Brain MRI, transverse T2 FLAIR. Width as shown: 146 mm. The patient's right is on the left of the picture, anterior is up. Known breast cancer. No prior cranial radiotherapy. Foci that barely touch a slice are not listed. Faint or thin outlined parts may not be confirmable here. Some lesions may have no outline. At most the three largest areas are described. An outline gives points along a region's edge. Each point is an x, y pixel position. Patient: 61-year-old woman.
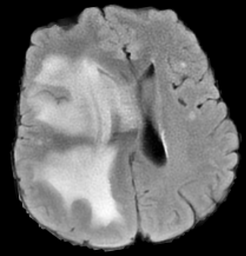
An area of bright signal 111 × 75 mm across, edema or treatment change, touches no outlined lesion on this slice. Extent of the bright signal: outline (51, 54) (72, 61) (92, 58) (107, 74) (130, 87) (139, 118) (135, 127) (126, 129) (116, 116) (109, 140) (109, 144) (117, 149) (111, 169) (111, 189) (123, 208) (124, 227) (112, 223) (93, 229) (87, 205) (75, 202) (66, 211) (59, 198) (33, 180) (33, 167) (48, 152) (95, 144) (89, 136) (69, 136) (35, 119) (27, 93) (43, 60), leaving out outline (56, 88) (65, 90) (67, 99) (57, 102) (46, 91).